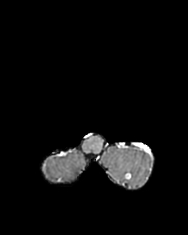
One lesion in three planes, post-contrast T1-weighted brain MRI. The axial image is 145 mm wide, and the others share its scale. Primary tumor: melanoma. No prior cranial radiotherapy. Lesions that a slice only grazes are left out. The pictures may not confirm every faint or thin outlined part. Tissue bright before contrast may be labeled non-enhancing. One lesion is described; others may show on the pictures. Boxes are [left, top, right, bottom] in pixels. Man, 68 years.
Axial: 7 × 7 mm, box [124, 172, 132, 181].
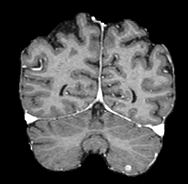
Coronal: 10 × 6 mm, box [124, 159, 132, 172].
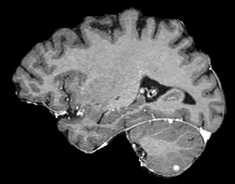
Sagittal: 10 × 6 mm, box [172, 159, 180, 172].
- There is a metastasis in the left cerebellar hemisphere.
- Overall size: 7 × 7 mm axially, 10 mm craniocaudally; volume 0.14 mL.